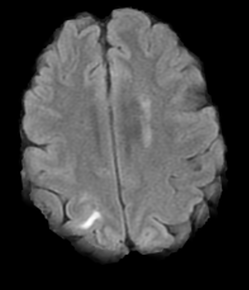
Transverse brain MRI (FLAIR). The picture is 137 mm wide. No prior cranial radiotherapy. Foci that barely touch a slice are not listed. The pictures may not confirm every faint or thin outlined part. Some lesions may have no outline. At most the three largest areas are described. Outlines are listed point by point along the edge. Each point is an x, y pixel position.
- Bright signal of 22 × 18 mm, edema or treatment change, lies around an 11 × 10 mm lesion in the right frontoparietal region. Extent of the bright signal: outline (84, 192) (98, 199) (100, 208) (104, 212) (104, 218) (98, 228) (94, 228) (91, 231) (75, 231) (69, 225) (75, 214) (84, 218) (88, 218) (92, 216) (95, 211) (94, 206) (88, 200) (81, 204) (78, 203) (78, 199).